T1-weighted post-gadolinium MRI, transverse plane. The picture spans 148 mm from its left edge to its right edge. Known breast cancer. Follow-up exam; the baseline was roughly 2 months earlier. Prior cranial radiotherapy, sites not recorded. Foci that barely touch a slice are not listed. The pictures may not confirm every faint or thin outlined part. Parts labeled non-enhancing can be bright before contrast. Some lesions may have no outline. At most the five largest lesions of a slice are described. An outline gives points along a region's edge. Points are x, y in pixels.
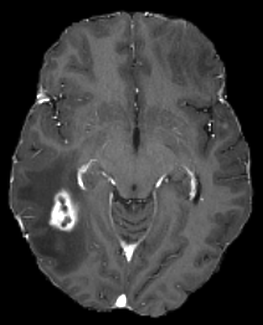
- In the right cerebral hemisphere there is an enhancing mass, 24 × 18 mm. It is partly non-enhancing. Position: outline (59, 190) (70, 192) (79, 207) (79, 220) (71, 232) (51, 227) (49, 223) (53, 199).